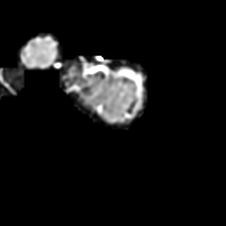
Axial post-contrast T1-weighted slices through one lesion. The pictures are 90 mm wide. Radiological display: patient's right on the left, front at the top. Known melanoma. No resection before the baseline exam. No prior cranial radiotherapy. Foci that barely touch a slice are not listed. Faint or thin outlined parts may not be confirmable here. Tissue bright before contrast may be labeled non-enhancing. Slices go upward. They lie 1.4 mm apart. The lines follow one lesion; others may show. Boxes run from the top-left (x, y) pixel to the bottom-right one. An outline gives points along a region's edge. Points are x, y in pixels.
Slice 1: the lesion has no outline here.
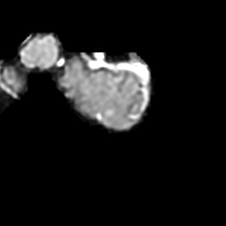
Slice 2: 4 mm, faint, box (104, 108) to (114, 118).
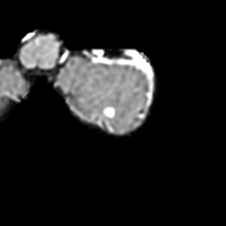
Slice 3: 5 × 5 mm, outline 105,107 115,108 116,113 114,117 105,117 103,113.
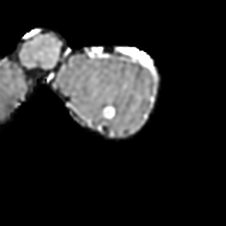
Slice 4: 7 × 6 mm, outline 106,105 113,105 116,110 112,121 107,121 101,114 101,110.
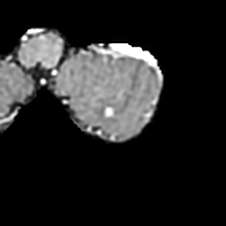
Slice 5: 5 × 5 mm, outline 106,107 114,108 114,117 107,118 103,115.
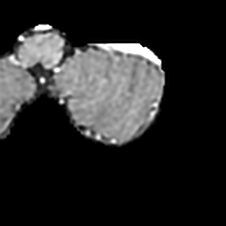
Slice 6: 2 mm, faint, box (110, 111) to (114, 117).
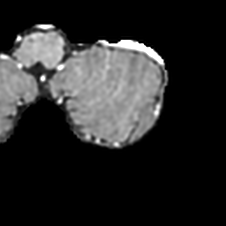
Slice 7: 5 mm, with a non-enhancing core, box (107, 109) to (116, 121).
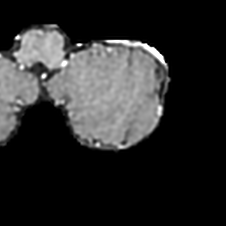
Slice 8: 4 mm, with a non-enhancing core, box (107, 110) to (115, 119).
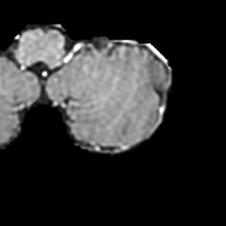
Slice 9: the lesion has no outline here.
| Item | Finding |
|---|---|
| Lesion | enhancing metastasis in the left cerebellar hemisphere |
| Size | 7 × 6 mm axial, 10 mm high, 0.14 mL |